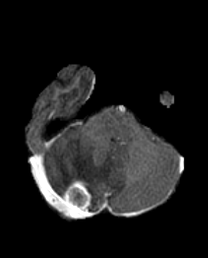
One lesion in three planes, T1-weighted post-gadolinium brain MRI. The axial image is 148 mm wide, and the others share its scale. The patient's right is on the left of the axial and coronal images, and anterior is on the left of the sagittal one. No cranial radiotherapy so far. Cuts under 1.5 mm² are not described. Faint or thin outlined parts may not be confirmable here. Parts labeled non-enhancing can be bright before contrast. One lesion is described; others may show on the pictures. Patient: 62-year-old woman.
Axial: 26 × 22 mm.
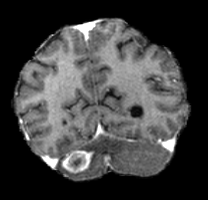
Coronal: 25 × 17 mm.
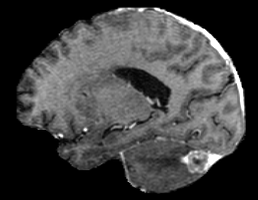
Sagittal: 23 × 18 mm.
- The images show an enhancing lesion in the right cerebellar hemisphere.
- It measures 26 × 22 mm in the axial plane and 17 mm in total height, with a volume of 3.9 mL.
- The non-enhancing core makes up 26% of its volume.